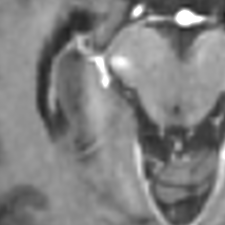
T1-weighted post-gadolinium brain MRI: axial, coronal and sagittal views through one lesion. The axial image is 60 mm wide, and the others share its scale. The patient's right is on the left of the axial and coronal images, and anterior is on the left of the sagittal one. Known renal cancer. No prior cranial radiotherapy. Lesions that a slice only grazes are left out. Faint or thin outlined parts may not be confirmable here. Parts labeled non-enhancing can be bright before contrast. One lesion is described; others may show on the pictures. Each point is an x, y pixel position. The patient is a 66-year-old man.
Axial: 7 × 5 mm, (117, 61).
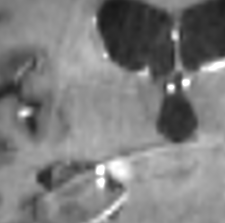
Coronal: 8 × 6 mm, (119, 169).
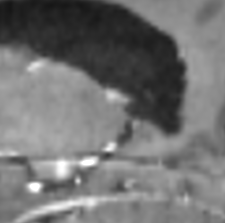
Sagittal: 7 × 5 mm, (61, 171).
{"lesion": "enhancing metastasis in the right cerebral hemisphere", "size": "7 × 5 mm axial, 6 mm high, 0.10 mL"}